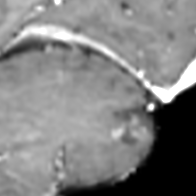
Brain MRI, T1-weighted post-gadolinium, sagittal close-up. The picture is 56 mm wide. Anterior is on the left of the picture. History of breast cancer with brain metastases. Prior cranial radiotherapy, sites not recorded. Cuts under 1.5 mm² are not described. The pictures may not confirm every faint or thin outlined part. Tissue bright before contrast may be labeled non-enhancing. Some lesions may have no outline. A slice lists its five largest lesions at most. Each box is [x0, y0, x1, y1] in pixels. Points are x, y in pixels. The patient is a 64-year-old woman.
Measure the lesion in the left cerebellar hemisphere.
About 9 × 8 mm.
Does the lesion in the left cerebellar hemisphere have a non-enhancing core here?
Yes, a non-enhancing core is outlined in it.